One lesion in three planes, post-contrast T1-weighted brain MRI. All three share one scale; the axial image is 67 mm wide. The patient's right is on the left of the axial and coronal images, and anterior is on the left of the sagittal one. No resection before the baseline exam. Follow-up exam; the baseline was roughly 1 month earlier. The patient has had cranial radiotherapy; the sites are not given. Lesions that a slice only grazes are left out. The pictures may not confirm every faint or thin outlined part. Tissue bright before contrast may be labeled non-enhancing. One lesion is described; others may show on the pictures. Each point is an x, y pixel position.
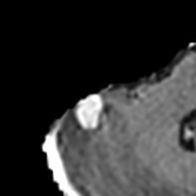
Axial: 13 × 10 mm, (88, 111).
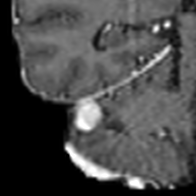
Coronal: 12 × 10 mm, (88, 115).
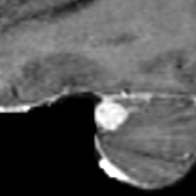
Sagittal: 12 × 10 mm, (108, 116).
- There is a metastasis in the right cerebellar hemisphere.
- It measures 13 × 10 mm in the axial plane and 11 mm in total height, with a volume of 0.56 mL.